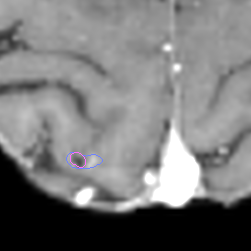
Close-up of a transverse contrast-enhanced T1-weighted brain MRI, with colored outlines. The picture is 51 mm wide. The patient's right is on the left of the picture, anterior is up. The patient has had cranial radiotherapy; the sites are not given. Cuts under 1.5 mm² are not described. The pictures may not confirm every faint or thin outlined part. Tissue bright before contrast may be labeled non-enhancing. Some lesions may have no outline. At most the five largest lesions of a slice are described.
Blue: tumor; magenta: non-enhancing core.
There is a lesion in the right parietal lobe, measuring 7 × 3 mm.